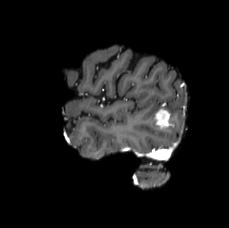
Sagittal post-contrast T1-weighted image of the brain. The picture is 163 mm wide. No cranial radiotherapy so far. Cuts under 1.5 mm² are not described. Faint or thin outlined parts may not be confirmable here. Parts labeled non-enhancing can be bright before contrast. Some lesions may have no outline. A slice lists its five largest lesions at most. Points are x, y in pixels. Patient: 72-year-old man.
There is an enhancing metastasis in the left temporoparietal region, measuring 16 × 13 mm. Position: (162, 118).